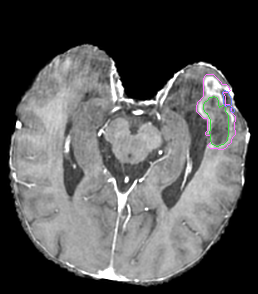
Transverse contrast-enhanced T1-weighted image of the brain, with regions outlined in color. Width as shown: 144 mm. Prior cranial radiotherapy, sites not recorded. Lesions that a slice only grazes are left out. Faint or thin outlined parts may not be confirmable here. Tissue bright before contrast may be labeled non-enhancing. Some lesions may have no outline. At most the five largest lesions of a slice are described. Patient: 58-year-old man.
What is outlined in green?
The non-enhancing core, 28 × 13 mm.
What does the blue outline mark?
Postoperative cavity in the left temporal lobe, 8 × 5 mm.
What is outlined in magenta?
Enhancing tissue at the cavity margin, 42 mm long and up to 14 mm thick, lies in the left temporal lobe. A rim of enhancement surrounds a non-enhancing core.